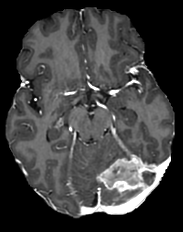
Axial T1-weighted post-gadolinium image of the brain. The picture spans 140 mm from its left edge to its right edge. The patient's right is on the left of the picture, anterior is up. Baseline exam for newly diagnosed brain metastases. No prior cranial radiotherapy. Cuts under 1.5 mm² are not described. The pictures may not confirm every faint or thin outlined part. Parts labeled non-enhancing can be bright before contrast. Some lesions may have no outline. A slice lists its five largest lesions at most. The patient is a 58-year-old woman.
Findings: Postoperative cavity near the tentorium on the left, 34 × 24 mm. Enhancing tissue at the cavity margin, 37 × 27 mm in three parts, lies in the left cerebellar hemisphere.
Impression: Enhancing tissue at the cavity margin in the left cerebellar hemisphere.